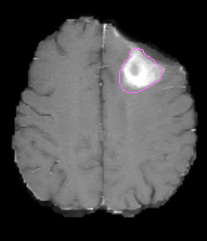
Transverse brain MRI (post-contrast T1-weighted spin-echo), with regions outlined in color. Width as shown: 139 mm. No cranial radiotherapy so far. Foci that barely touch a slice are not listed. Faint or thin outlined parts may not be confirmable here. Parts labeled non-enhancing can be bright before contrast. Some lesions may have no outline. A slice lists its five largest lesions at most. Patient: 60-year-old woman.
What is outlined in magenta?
A resection cavity of 30 × 27 mm lies in the left frontal lobe.